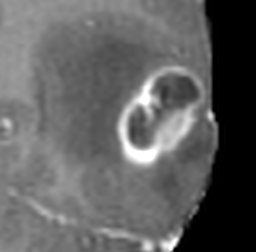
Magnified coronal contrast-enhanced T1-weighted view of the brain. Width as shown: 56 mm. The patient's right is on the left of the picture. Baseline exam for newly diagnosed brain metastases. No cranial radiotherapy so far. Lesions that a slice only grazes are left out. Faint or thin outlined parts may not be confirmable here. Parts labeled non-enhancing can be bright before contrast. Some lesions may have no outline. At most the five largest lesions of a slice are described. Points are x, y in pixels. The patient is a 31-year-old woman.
- In the left temporoparietal region there is a ring-enhancing metastasis, 25 × 16 mm. A rim of enhancement surrounds a non-enhancing core. Position: (157, 119).